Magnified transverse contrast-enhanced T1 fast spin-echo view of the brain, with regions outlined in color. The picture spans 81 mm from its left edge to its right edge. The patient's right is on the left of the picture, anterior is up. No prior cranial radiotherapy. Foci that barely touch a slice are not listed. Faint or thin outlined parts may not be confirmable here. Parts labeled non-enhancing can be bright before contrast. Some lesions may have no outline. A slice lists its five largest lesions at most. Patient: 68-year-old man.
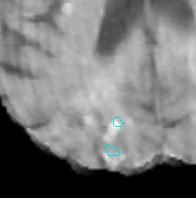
Cyan: tumor.
- A faint lesion in the right parieto-occipital region measures 7 × 4 mm.
- A metastasis, 4 mm, lies in the right parietal lobe.